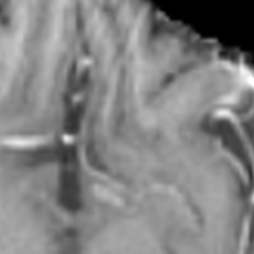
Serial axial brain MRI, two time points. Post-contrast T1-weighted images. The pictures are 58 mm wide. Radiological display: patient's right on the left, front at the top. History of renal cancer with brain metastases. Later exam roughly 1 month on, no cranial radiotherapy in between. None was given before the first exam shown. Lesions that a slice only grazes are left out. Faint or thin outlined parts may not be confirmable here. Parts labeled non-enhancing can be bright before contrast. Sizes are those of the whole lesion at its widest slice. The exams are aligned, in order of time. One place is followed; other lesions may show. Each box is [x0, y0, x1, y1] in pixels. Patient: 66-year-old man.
First exam: 10 × 4 mm, 0.11 mL, faint, box [88, 184, 124, 206].
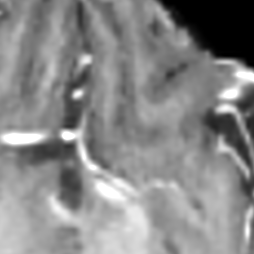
Second exam: 8 × 5 mm, 0.09 mL, box [95, 178, 124, 206].
- The images follow a lesion in the left cerebral hemisphere.
- On the second exam, it measures 8 mm against 10 mm before (volume 0.11 to 0.09 mL).